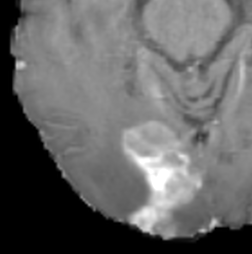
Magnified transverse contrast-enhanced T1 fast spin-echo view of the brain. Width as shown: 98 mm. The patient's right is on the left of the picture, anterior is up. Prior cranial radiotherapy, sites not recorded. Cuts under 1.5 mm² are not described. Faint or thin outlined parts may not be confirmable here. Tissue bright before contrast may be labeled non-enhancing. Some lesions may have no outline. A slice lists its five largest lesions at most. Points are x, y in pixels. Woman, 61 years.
An enhancing metastasis in the right parieto-occipital region measures 46 × 33 mm. It has a part labeled non-enhancing. Position: (160, 151).